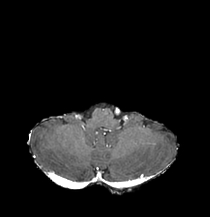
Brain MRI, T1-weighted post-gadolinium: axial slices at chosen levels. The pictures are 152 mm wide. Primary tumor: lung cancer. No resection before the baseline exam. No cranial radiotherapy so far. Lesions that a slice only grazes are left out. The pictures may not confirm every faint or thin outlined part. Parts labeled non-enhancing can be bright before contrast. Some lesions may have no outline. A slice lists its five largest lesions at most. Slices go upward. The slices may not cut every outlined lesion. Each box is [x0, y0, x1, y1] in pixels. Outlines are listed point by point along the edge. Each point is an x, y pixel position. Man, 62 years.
Slice 1: No lesion marked on this slice.
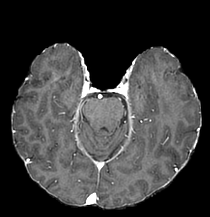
Slice 2: No metastasis is outlined at this level.
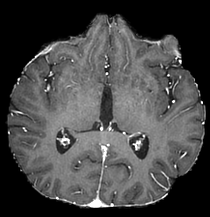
Slice 3: No metastasis recorded here.
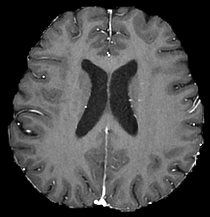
Slice 4: No metastasis is outlined at this level.
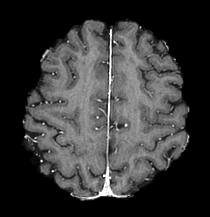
Slice 5: No metastasis is outlined at this level.
Findings: No enhancing metastasis is recorded on this study.